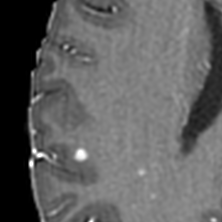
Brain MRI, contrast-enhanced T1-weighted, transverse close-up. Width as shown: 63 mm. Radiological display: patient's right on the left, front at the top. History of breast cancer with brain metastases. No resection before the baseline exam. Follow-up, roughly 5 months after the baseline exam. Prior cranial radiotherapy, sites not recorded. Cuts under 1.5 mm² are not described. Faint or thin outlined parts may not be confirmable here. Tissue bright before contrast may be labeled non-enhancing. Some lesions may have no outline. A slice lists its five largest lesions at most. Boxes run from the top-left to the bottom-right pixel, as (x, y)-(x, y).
Findings: There is an enhancing nodule in the right parietal lobe, measuring 5 mm. Location in the picture: box (73, 147)-(88, 162). There is a poorly enhancing lesion in the right parietal lobe, measuring 3 mm. Location in the picture: box (137, 169)-(146, 177). A lesion in the right parietal lobe measures 2 mm. It barely stands out from the surrounding brain here. In the picture: box (150, 194)-(157, 199).
Impression: Multiple brain metastases.